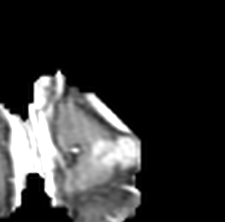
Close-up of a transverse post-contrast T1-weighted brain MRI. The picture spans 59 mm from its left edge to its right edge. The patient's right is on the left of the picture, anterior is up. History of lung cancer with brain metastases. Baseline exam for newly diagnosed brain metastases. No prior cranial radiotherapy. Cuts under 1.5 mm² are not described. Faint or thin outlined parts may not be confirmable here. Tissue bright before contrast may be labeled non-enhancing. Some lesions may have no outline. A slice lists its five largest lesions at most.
{"lesion 1": "enhancing metastasis in the left frontoparietal region, 14 × 10 mm"}